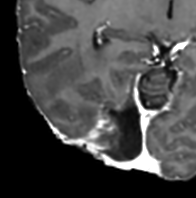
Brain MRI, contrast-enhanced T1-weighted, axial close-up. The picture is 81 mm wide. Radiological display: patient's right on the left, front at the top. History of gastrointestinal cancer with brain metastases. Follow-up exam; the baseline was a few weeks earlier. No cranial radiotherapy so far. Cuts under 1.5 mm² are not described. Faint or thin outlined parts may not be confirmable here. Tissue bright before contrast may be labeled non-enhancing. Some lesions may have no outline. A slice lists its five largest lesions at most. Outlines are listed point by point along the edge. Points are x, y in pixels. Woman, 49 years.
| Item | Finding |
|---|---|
| Cavity | near the tentorium on the right, 29 × 27 mm; outline (105, 102) (115, 102) (120, 108) (134, 105) (141, 114) (143, 152) (130, 165) (118, 165) (78, 144) (80, 136) (101, 126) (96, 115) |
| Lesion 1 | enhancing tissue at the cavity margin in the right cerebral hemisphere, 13 × 4 mm in two parts; parts at outline (96, 121) (101, 122) (102, 126) (97, 128) (92, 131) (91, 130) (92, 127) (95, 125) (95, 122) and outline (103, 101) (105, 101) (105, 105) (102, 111) (99, 112) (100, 109) (100, 104) |